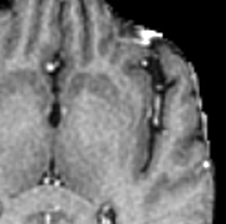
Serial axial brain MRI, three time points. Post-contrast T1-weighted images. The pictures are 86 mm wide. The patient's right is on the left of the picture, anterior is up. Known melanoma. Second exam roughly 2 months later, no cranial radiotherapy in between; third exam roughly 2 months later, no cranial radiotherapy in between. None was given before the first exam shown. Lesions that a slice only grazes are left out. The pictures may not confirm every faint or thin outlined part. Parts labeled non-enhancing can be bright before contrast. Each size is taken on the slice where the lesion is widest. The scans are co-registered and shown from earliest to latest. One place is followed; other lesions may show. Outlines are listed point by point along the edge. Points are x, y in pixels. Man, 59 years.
First exam: no lesion outlined at this place.
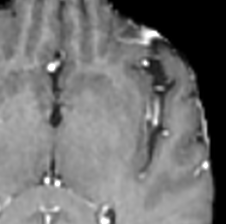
Second exam: no lesion outlined at this place.
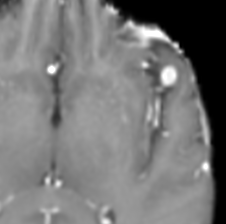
Third exam: 9 × 8 mm, 0.24 mL, outline (165, 65) (174, 66) (180, 78) (171, 88) (164, 88) (161, 82) (161, 72).
The images follow a lesion in the left temporo-insular region. On the second exam, it has no outline yet. On the third exam, it has newly appeared (9 mm).